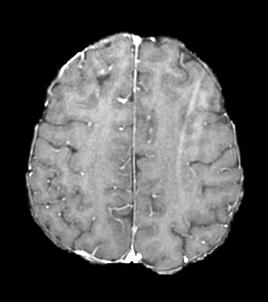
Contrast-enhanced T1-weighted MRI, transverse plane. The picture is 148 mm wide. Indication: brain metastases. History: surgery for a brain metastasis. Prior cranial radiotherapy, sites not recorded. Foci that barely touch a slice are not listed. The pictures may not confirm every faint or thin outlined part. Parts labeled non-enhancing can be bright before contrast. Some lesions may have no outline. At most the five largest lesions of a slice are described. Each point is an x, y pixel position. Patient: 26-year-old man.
- Postoperative cavity in the right frontal lobe, 9 × 5 mm. Position: (102, 78).
- Enhancing tissue at the cavity margin, 20 × 6 mm in three parts, lies in the right frontal lobe. In the picture: parts at (97, 94) and (103, 70) and (111, 67).